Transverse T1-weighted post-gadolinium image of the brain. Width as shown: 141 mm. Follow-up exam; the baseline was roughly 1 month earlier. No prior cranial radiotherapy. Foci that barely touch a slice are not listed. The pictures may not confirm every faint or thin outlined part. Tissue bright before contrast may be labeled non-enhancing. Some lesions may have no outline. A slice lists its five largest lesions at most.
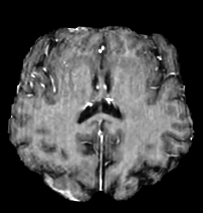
{"lesion 1": "enhancing lesion in the right parietal lobe, 8 × 5 mm", "lesion 2": "enhancing tissue at the cavity margin over the right frontoparietal region, 19 mm from end to end in two parts"}